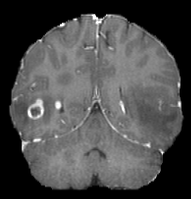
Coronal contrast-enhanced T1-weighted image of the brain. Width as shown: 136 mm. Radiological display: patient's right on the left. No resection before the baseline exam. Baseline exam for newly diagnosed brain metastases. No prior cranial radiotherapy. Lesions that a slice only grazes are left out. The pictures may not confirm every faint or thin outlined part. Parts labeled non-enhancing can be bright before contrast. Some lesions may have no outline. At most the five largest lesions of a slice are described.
Findings: This slice shows two metastases. A ring-enhancing metastasis in the right temporoparietal region measures 17 × 13 mm. It has a non-enhancing center. An enhancing nodule, 8 × 6 mm, lies in the right cerebral hemisphere.
Impression: Multiple brain metastases.